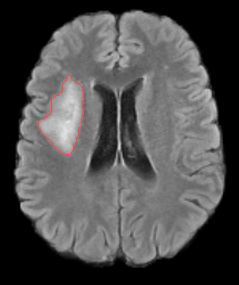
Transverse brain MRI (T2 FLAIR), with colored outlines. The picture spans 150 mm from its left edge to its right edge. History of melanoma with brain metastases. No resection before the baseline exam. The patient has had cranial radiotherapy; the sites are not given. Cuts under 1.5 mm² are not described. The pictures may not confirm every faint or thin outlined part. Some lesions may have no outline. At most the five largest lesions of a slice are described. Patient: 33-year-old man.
Red: edema.